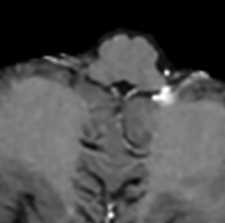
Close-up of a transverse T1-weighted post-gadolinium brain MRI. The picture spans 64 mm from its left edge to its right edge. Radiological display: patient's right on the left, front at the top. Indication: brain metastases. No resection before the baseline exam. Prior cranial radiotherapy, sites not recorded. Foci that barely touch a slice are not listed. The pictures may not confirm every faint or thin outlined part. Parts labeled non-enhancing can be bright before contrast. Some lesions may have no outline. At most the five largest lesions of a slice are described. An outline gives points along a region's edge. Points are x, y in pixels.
{"lesion 1": "metastasis in the left posterior fossa, 7 × 7 mm; outline 163,85 171,86 177,94 177,102 171,108 163,108 152,98 159,94 160,86"}